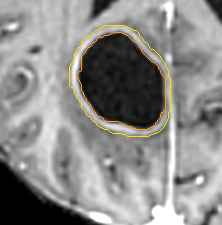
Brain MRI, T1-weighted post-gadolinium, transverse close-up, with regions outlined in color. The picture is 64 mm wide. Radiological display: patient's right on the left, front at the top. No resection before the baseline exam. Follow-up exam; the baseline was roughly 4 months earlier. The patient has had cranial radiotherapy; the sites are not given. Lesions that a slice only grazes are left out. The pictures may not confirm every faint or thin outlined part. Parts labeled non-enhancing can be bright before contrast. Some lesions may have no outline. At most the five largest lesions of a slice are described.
Yellow: tumor; orange: non-enhancing core.
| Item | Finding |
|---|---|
| Lesion 1 | ring-enhancing lesion in the right parieto-occipital region, 34 × 27 mm, rim-enhancing |